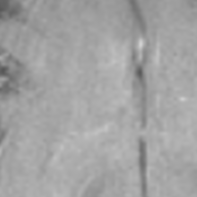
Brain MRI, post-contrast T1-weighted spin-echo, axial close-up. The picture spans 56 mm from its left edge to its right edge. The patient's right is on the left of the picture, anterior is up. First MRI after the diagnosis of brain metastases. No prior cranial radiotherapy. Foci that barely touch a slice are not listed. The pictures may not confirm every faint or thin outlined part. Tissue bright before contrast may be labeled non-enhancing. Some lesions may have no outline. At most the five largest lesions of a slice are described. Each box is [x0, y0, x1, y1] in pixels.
There is a faint lesion near the midline, measuring 9 × 8 mm. Location in the picture: box [103, 43, 125, 73].